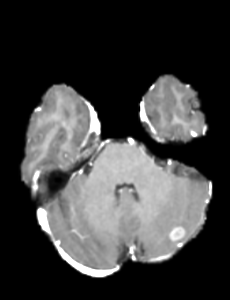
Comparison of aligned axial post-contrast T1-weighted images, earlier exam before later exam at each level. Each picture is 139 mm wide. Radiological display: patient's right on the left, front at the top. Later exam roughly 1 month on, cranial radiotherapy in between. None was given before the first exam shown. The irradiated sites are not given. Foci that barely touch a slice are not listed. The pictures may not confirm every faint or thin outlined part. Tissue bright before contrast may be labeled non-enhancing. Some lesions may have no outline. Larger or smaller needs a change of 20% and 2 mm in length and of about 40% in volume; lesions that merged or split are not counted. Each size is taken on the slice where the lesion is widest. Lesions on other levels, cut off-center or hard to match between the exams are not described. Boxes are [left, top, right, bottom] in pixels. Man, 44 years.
Level 1, earlier: lesion in the left cerebellar hemisphere, 12 mm, box [169, 226, 185, 241].
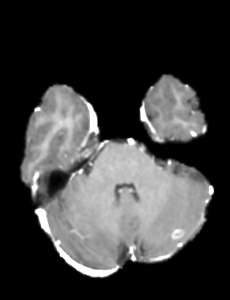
Level 1, later: the lesion in the left cerebellar hemisphere is smaller: 9 mm, previously 12 mm, box [172, 230, 185, 239].
{"outlined metastases": "1 earlier, 1 later", "their volume": "0.42 to 0.19 mL", "changes": "one smaller"}